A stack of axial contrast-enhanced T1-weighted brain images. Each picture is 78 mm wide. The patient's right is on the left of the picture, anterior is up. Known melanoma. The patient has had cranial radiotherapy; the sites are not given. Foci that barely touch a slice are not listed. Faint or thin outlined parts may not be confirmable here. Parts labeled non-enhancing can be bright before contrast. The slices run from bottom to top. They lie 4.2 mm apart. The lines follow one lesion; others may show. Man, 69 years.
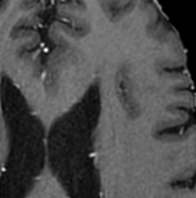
Slice 1: the lesion has no outline here.
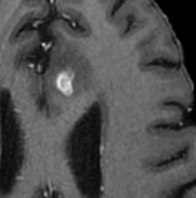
Slice 2: 10 × 7 mm, with a part labeled non-enhancing.
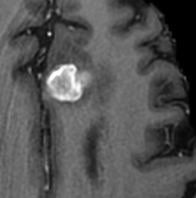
Slice 3: 18 × 16 mm, with a part labeled non-enhancing.
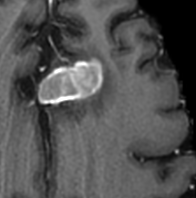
Slice 4: 30 × 17 mm, with a part labeled non-enhancing.
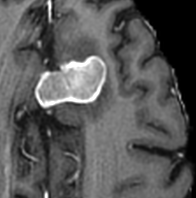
Slice 5: 32 × 21 mm, with a part labeled non-enhancing.
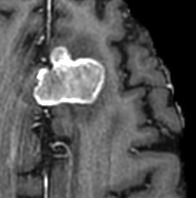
Slice 6: 31 × 27 mm, with a part labeled non-enhancing.
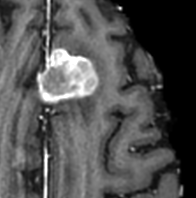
Slice 7: 26 × 24 mm, with a part labeled non-enhancing.
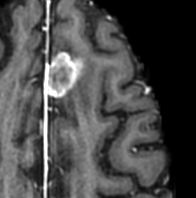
Slice 8: 20 × 16 mm, with a part labeled non-enhancing.
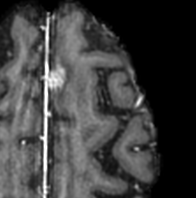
Slice 9: 6 × 5 mm.
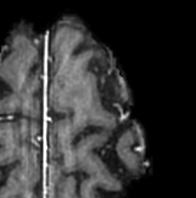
Slice 10: the lesion has no outline here.
Findings: The images show a metastasis in the left frontal lobe. Overall size: 32 × 21 mm axially, 32 mm craniocaudally; volume 9.1 mL. The part labeled non-enhancing makes up 58% of its volume.